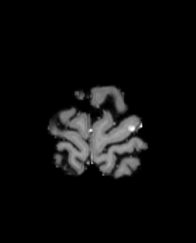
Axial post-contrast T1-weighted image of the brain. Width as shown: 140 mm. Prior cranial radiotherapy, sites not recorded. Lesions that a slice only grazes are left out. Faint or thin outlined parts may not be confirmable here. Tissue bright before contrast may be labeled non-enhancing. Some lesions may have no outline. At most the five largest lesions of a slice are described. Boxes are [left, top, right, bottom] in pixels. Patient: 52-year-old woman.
There is an enhancing metastasis in the left frontoparietal region, measuring 6 × 5 mm. Location in the picture: box [128, 126, 135, 132].